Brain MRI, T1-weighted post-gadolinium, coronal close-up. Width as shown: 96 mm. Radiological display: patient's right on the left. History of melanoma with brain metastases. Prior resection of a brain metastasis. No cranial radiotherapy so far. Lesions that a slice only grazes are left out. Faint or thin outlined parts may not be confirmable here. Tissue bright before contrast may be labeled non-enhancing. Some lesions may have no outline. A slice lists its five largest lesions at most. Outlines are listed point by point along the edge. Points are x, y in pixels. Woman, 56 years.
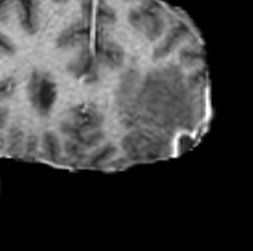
Findings: Postoperative cavity in the left frontal lobe, 10 × 7 mm. Position: outline 191,131 191,137 203,137 195,144 195,147 181,149 180,137 182,133. Enhancement along the surgical cavity in the left frontal lobe measures 18 × 7 mm in two parts. In the picture: parts at outline 179,128 186,129 190,132 192,132 195,129 198,129 199,133 193,138 190,138 188,132 184,133 178,144 180,145 180,150 172,151 171,137 174,135 176,129 and outline 205,118 207,119 204,125 199,126 199,120.
Impression: Enhancing tissue at the cavity margin in the left frontal lobe.